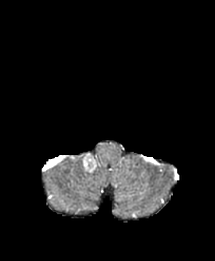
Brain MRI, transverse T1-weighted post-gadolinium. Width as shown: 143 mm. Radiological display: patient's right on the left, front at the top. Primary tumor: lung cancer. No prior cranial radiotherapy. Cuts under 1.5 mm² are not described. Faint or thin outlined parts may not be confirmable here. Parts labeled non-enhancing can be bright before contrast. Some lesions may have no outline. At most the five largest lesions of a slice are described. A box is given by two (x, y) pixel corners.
A metastasis, 13 × 9 mm, lies in the right cerebellar hemisphere. It has a non-enhancing center. In the picture: box (83, 152)-(97, 172).